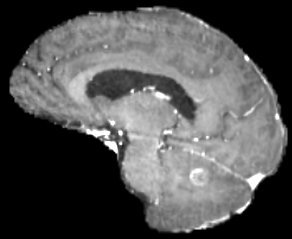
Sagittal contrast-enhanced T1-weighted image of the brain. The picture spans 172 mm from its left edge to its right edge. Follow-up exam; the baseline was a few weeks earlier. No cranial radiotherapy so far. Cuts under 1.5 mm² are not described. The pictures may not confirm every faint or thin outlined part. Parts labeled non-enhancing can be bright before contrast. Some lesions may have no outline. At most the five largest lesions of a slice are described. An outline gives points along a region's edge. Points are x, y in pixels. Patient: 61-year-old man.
- There is an enhancing metastasis in the right cerebellar hemisphere, measuring 14 × 13 mm. In the picture: outline 193,167 205,167 207,170 210,171 209,183 205,187 193,186 192,182 189,179 189,172.